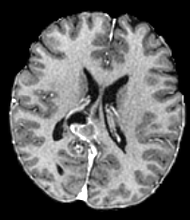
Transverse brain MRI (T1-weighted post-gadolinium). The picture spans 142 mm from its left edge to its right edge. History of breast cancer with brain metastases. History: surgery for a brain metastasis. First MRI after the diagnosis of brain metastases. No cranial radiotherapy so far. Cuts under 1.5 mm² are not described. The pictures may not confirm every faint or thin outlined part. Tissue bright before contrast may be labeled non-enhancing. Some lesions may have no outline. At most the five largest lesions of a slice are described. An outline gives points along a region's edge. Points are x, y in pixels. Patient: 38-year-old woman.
- There is a surgical cavity in the right cerebral hemisphere, 30 × 18 mm on this slice. Position: parts at outline 75,111 85,111 89,121 94,125 97,132 97,145 85,144 78,136 69,131 67,119 and outline 72,149 75,150 75,154 70,152.
- There is enhancing tissue at the cavity margin in the right parieto-occipital region, measuring 12 × 9 mm. Location in the picture: outline 75,145 82,145 83,146 83,151 81,156 70,157 69,150 72,153 74,154 75,151 73,150 73,146.